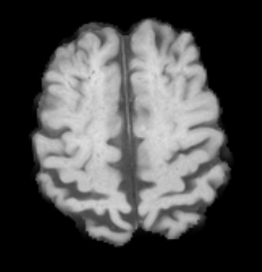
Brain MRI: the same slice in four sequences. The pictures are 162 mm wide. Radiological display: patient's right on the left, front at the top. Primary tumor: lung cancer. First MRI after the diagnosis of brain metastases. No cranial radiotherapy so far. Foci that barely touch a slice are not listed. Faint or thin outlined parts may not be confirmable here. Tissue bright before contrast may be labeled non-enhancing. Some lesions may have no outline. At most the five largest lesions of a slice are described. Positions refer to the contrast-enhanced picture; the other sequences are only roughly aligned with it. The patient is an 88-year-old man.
Pre-contrast T1-weighted image.
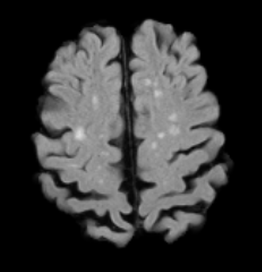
T2 FLAIR image.
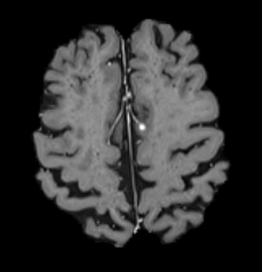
Contrast-enhanced T1-weighted image.
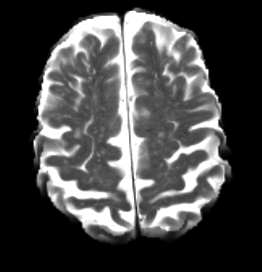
T2-weighted image.
Findings: In the left frontal lobe there is a metastasis, 5 × 5 mm.
Impression: Enhancing metastasis in the left frontal lobe.